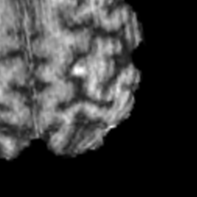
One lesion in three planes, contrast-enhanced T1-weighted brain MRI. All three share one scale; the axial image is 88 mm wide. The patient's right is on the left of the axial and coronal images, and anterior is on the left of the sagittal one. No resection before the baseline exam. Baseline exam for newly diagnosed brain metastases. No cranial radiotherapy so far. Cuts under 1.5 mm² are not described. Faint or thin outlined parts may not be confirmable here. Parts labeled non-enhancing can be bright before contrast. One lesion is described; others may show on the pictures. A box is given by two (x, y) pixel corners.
Axial: 8 × 5 mm, box (71, 64)-(88, 75).
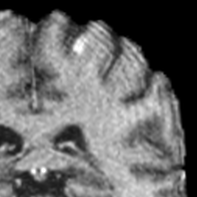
Coronal: 8 × 7 mm, box (71, 37)-(89, 54).
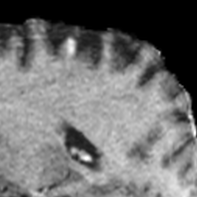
Sagittal: 7 × 5 mm, box (64, 39)-(76, 54).
- There is an enhancing lesion in the left frontoparietal region.
- It measures 8 × 5 mm in the axial plane and 8 mm in total height, with a volume of 0.13 mL.